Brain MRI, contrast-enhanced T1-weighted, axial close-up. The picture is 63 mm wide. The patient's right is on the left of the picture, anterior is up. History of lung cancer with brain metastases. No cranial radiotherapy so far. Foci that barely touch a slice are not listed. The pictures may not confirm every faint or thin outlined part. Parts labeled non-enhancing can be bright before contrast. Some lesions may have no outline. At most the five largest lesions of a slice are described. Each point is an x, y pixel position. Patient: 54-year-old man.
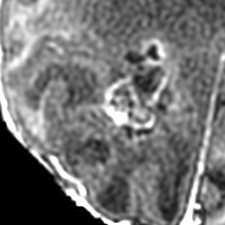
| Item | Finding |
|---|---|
| Cavity | in the right parietal lobe, 41 × 20 mm; (139, 100) |
| Lesion 1 | enhancing tissue at the cavity margin in the right parietal lobe, 31 × 22 mm in four parts; largest parts at (108, 94) and (162, 49) and (171, 106) |